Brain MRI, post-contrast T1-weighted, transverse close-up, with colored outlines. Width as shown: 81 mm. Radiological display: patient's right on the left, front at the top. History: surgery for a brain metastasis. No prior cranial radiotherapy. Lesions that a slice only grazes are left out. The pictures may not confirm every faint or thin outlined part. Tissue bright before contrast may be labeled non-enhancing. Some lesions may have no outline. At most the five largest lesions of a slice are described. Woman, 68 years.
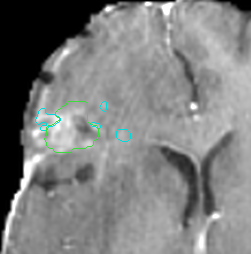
Cyan: tumor; green: surgical cavity.
{"cavity": "in the right frontal lobe, 19 × 16 mm", "lesion 1": "enhancing tissue at the cavity margin in the right cerebral hemisphere, 31 × 12 mm in four parts"}